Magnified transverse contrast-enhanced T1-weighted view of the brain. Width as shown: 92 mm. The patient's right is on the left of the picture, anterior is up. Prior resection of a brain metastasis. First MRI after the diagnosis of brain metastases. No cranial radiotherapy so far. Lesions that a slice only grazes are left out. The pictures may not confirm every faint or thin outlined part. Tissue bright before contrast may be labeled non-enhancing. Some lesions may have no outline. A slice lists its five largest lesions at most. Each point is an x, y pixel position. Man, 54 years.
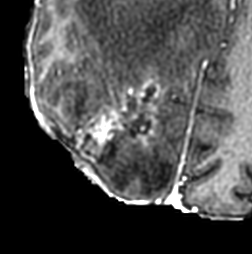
Findings: Postoperative cavity in the right parietal lobe, 36 × 20 mm. Position: (136, 122). Enhancement along the surgical cavity, 33 × 23 mm in three parts, lies in the right parietal lobe. In the picture: parts at (114, 114) and (150, 80) and (143, 139).
Impression: Enhancing tissue at the cavity margin in the right parietal lobe.